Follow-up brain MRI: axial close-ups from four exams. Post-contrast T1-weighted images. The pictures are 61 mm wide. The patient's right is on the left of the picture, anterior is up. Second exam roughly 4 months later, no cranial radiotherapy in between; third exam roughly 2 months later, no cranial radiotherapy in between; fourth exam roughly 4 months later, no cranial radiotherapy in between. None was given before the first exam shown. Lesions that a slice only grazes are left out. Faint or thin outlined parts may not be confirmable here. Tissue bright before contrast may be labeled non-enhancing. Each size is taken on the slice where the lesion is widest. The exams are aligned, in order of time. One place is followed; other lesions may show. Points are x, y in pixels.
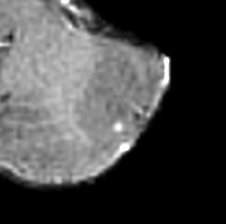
First exam: 3 mm, 0.02 mL, (118, 126).
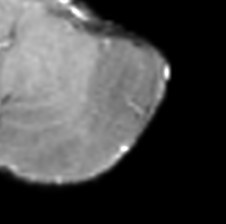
Second exam: no lesion outlined at this place.
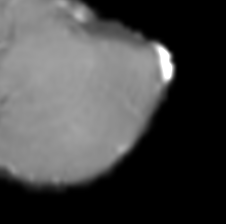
Third exam: no lesion outlined at this place.
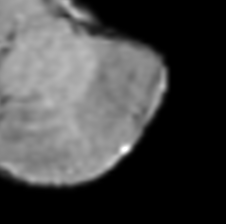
Fourth exam: no lesion outlined at this place.
{"lesion": "lesion in the left cerebellar hemisphere", "second exam": "is no longer outlined (previously 3 mm)", "third exam": "still has no outline", "fourth exam": "still has no outline"}